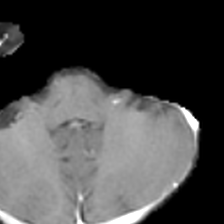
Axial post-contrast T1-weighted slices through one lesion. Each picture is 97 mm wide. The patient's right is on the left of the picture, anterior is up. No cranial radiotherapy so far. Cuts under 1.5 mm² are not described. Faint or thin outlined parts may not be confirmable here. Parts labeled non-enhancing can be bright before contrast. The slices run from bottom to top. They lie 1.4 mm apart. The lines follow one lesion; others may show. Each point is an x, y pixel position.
Slice 1: the lesion has no outline here.
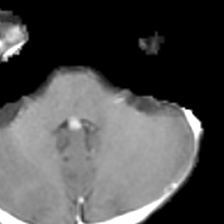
Slice 2: 7 × 6 mm, (75, 124).
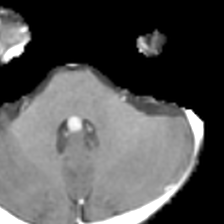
Slice 3: 9 × 7 mm, (74, 124).
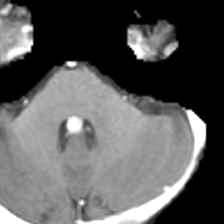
Slice 4: 9 × 8 mm, (74, 125).
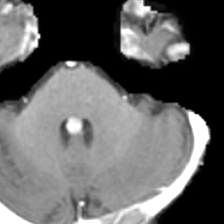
Slice 5: 8 × 8 mm, (74, 125).
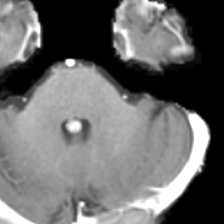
Slice 6: 8 × 7 mm, (74, 126).
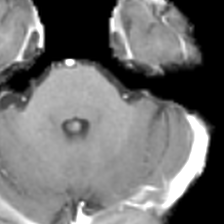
Slice 7: 5 × 5 mm, faint, (75, 125).
The images show an enhancing metastasis near the midline. It measures 9 × 8 mm in the axial plane and 8 mm in total height, with a volume of 0.27 mL.